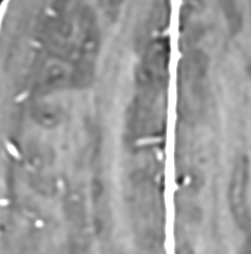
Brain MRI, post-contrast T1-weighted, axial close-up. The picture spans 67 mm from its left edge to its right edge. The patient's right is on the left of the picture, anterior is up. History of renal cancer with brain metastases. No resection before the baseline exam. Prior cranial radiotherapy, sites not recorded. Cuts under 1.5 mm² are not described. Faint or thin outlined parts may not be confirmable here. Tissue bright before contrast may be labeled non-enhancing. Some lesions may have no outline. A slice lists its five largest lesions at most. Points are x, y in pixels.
- An enhancing lesion in the right frontal lobe measures 3 mm. In the picture: (135, 59).